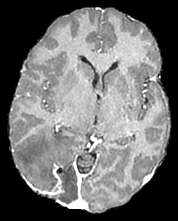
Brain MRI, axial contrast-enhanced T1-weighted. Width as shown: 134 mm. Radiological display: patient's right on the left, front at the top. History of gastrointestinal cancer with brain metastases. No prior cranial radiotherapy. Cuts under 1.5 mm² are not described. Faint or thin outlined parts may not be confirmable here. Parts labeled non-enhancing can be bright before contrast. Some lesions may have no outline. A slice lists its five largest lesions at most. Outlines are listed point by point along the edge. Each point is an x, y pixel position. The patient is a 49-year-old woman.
Postoperative cavity near the tentorium on the right, 31 × 28 mm. Position: outline (57, 166) (64, 168) (73, 166) (77, 171) (78, 200) (74, 204) (62, 204) (46, 195) (46, 190) (55, 183) (52, 171). There is enhancement along the surgical cavity in the right parieto-occipital region, measuring 6 × 3 mm. In the picture: outline (58, 162) (61, 162) (61, 163) (64, 168) (62, 167) (60, 167) (60, 166) (58, 165).